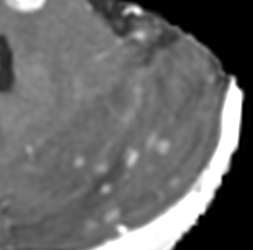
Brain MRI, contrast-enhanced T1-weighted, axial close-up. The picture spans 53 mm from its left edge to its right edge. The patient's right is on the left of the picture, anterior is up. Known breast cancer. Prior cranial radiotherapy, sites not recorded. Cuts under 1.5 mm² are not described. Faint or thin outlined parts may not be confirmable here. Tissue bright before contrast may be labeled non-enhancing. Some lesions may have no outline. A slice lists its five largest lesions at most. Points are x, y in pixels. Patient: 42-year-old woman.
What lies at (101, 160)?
In the left posterior fossa there is a metastasis, 4 mm. It is ring-enhancing.